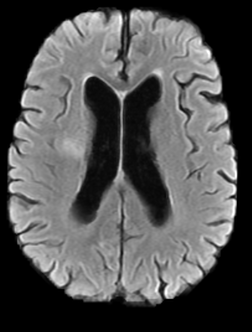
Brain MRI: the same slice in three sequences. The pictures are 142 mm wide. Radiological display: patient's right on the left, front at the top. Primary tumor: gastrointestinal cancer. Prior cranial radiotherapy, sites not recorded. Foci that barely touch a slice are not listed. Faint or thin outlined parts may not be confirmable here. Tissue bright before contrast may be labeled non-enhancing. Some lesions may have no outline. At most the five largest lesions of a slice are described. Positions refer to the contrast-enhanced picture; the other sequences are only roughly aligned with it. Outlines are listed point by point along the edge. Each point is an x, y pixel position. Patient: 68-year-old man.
T2 FLAIR image.
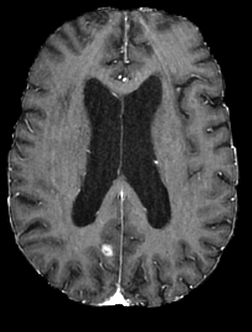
Post-contrast T1-weighted image.
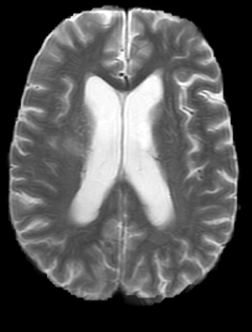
T2-weighted image.
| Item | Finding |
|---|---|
| Lesion 1 | enhancing lesion in the right parietal lobe, 9 × 8 mm; outline 102,244 111,244 113,246 114,255 112,257 106,257 102,254 |